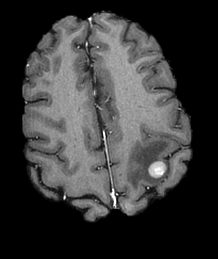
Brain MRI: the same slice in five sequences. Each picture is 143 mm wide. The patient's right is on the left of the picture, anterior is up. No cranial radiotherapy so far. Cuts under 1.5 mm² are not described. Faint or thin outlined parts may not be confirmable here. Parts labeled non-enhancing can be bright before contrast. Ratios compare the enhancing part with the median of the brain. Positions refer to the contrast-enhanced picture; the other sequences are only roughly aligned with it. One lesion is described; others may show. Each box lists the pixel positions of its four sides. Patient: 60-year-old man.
Contrast-enhanced T1-weighted image.
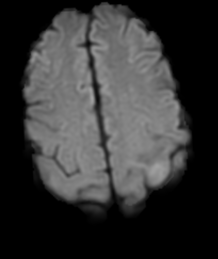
Diffusion-weighted image.
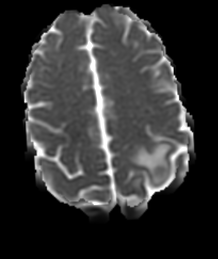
ADC map.
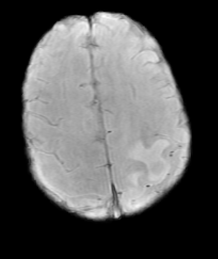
Susceptibility-weighted image.
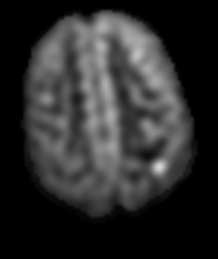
ASL perfusion image.
There is a metastatic lesion in the left frontoparietal region, measuring 14 × 12 mm. Position: box left=148, top=161, right=167, bottom=178. The ADC of the enhancing part is about 1.6 times that of brain. There is no marked susceptibility signal loss in it. The ASL signal of the enhancing part is about 1.5 times that of brain.